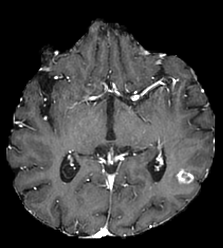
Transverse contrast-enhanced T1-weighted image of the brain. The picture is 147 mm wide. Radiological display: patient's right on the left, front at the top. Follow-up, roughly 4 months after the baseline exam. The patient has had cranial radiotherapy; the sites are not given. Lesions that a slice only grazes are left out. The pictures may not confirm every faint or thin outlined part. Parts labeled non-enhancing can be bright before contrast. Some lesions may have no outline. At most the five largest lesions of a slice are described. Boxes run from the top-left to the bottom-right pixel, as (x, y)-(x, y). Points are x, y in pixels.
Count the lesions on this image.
One: 13 × 11 mm in the left temporoparietal region.
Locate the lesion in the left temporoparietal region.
Box (176, 167)-(195, 184).
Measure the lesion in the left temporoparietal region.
About 13 × 11 mm.